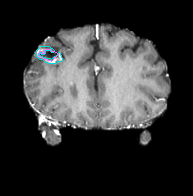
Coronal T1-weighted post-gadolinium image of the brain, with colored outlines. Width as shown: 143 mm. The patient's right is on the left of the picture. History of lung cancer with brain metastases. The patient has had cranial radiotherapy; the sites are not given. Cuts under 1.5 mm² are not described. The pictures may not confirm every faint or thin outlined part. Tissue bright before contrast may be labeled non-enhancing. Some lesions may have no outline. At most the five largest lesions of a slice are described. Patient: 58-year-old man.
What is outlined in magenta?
A resection cavity of 14 × 8 mm lies in the right frontal lobe.
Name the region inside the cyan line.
Enhancing tissue at the cavity margin, 20 mm long and up to 4 mm thick, lies in the right frontal lobe.